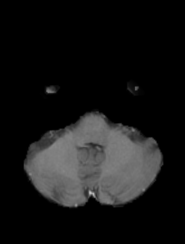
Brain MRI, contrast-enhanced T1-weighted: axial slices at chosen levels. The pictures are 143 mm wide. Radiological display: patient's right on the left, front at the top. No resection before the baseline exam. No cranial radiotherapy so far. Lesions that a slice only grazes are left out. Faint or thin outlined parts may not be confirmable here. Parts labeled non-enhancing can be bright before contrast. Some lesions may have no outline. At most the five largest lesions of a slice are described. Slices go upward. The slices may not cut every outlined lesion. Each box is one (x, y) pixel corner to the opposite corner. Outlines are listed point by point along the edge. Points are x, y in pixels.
Slice 1: No lesion marked on this slice.
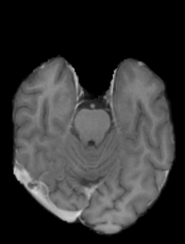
Slice 2: No metastasis is outlined at this level.
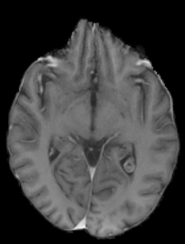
Slice 3: No lesion marked on this slice.
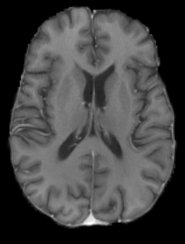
Slice 4: No lesion marked on this slice.
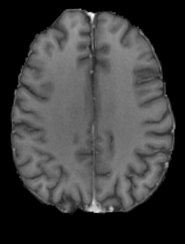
Slice 5: No metastasis recorded here.
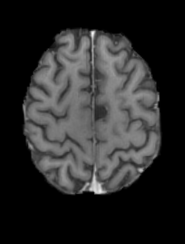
Slice 6: No lesion marked on this slice.
The exam has no outlined metastasis.